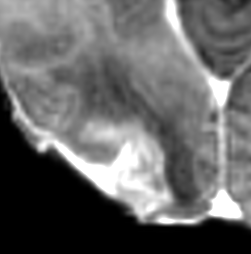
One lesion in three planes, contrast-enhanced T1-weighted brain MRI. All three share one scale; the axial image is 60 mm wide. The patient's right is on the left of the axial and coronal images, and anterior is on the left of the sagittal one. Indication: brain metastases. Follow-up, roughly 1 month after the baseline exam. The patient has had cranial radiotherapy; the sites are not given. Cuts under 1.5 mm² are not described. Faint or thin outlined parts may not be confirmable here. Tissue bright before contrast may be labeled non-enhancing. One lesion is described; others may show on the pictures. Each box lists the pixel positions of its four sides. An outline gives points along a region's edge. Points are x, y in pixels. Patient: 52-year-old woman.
Axial: 26 mm long and up to 6 mm thick, outline (88, 120) (145, 123) (164, 151) (167, 189) (137, 191) (126, 184) (125, 176) (129, 170) (142, 172) (153, 169) (154, 166) (129, 160) (130, 155) (139, 153) (128, 142) (134, 138) (132, 135) (120, 132) (79, 134) (79, 126).
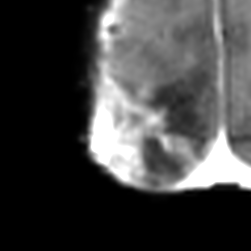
Coronal: 21 mm from end to end in two parts, parts at outline (164, 122) (166, 125) (162, 132) (149, 132) (136, 144) (136, 146) (143, 150) (140, 153) (143, 156) (147, 174) (150, 178) (116, 178) (122, 172) (115, 170) (110, 161) (121, 164) (133, 162) (129, 160) (129, 156) (134, 153) (134, 148) (127, 146) (126, 127) (129, 125) (163, 125) and box left=125, top=102, right=171, bottom=116.
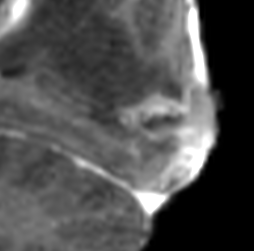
Sagittal: 24 mm from end to end in two parts, parts at outline (154, 90) (159, 90) (166, 99) (183, 102) (189, 110) (174, 114) (171, 106) (165, 102) (160, 111) (142, 112) (139, 123) (123, 125) (120, 122) (123, 109) (139, 104) and box left=161, top=125, right=214, bottom=179.
{"lesion": "enhancing tissue at the cavity margin over the right cerebral hemisphere", "size": "26 mm in the axial plane and 22 mm in height, 1.1 mL"}